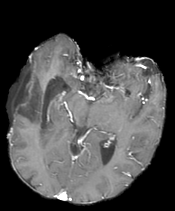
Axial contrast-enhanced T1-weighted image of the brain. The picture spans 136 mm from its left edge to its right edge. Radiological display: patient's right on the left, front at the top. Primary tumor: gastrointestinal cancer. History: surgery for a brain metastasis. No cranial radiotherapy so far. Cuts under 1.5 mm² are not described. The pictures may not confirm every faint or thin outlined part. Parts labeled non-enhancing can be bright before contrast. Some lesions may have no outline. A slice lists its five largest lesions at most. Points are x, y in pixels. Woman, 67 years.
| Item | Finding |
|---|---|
| Cavity | in the right temporal lobe, 36 × 19 mm; (30, 110) |